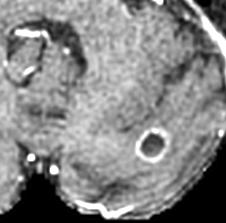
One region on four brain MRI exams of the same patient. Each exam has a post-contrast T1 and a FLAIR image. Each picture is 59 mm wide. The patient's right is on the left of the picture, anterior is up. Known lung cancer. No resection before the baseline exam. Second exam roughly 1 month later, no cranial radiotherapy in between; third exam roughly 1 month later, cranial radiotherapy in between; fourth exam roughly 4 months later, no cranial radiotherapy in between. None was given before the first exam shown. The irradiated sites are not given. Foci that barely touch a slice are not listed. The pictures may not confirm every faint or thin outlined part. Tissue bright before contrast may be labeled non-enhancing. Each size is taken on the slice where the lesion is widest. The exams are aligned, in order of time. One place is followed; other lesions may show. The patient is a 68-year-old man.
First exam: 11 × 10 mm, 0.49 mL.
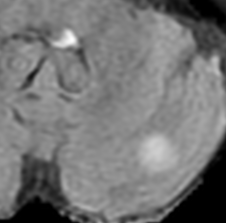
First exam, FLAIR: edema 9 × 4 mm at this level, 0.29 mL in all.
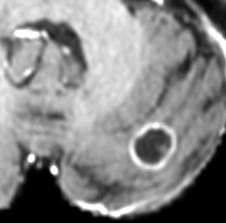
Second exam: 15 × 13 mm, 1.0 mL.
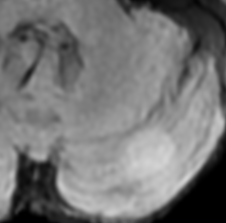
Second exam, FLAIR: edema 14 × 9 mm at this level, 0.65 mL in all.
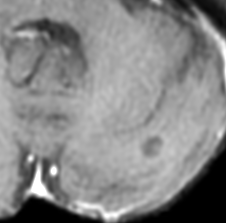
Third exam: no lesion outlined at this place.
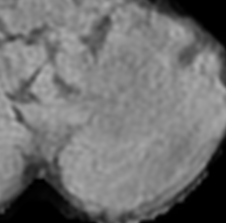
Third exam, FLAIR image.
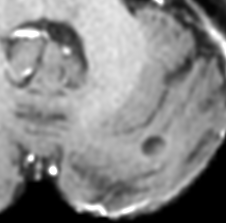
Fourth exam: no lesion outlined at this place.
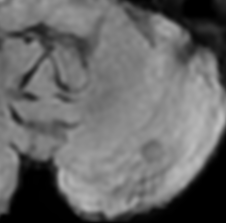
Fourth exam, FLAIR image.
A metastasis in the left cerebellar hemisphere is followed. On the second exam, it increased from 11 to 15 mm. On the third exam, it is not outlined any more (15 mm before). On the fourth exam, it still has no outline.